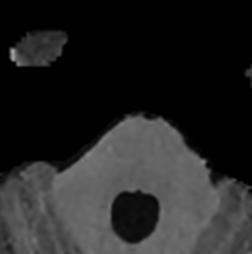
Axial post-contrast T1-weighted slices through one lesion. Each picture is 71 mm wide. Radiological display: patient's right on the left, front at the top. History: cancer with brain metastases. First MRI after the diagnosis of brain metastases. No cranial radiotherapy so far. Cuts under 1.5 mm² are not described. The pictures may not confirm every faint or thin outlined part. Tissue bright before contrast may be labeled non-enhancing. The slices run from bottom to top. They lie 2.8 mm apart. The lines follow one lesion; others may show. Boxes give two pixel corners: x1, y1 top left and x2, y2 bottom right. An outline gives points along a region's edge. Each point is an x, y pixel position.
Slice 1: the lesion has no outline here.
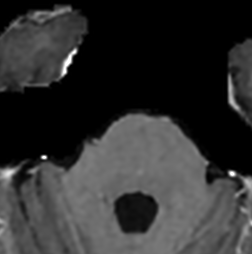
Slice 2: 3 mm, box x1=64 y1=55 x2=72 y2=65.
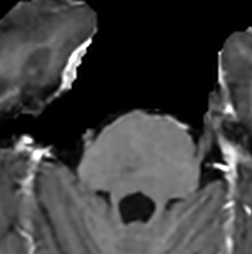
Slice 3: 18 mm long and up to 4 mm thick, outline 88,38 91,38 91,44 77,68 77,77 72,83 72,87 63,89 58,94 57,89 61,87 62,71 74,50.
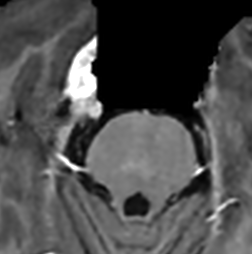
Slice 4: 23 × 12 mm, outline 93,38 97,41 97,56 92,63 92,72 97,80 101,116 72,116 69,111 71,96 67,93 69,75 74,57.
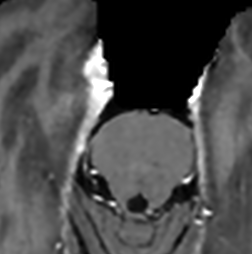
Slice 5: 20 × 10 mm, outline 96,42 101,42 102,57 106,60 106,74 114,95 100,114 88,114 89,107 86,102 91,83 84,76 84,62.
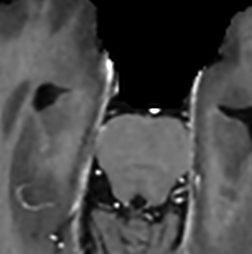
Slice 6: 6 × 3 mm, outline 107,58 115,65 113,80 105,75.
There is a thin, surface-based enhancing metastasis over the right temporal region. It extends over 23 mm in the axial plane and 13 mm in height; volume 0.81 mL.